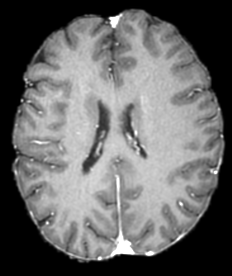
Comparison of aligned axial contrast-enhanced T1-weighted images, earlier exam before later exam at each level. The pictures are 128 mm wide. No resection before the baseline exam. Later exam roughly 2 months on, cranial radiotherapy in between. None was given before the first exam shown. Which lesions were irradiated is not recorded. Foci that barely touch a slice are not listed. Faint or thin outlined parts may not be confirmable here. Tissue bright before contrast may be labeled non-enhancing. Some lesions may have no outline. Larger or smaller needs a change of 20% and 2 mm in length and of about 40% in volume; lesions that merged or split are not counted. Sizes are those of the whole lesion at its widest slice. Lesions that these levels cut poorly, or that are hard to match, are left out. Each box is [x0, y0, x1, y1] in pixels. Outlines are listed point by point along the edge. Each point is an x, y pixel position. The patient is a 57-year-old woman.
Level 1, earlier: lesion in the right cerebral hemisphere, 6 mm, faint, outline 67,154 68,155 68,162 64,162 61,159 61,155 65,155.
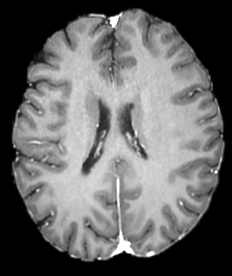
Level 1, later: the lesion in the right cerebral hemisphere measures 4 mm against 6 mm before (volume 0.03 to 0.01 mL), box [64, 156, 70, 161].
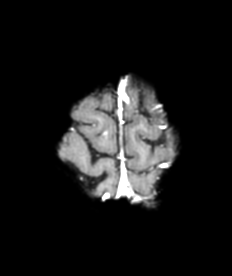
Level 2, earlier: lesion in the right frontal lobe, 4 mm, box [104, 131, 109, 136].
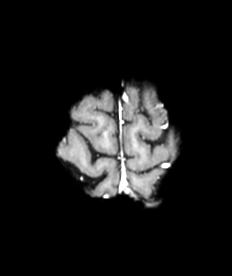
Level 2, later: the lesion in the right frontal lobe measures 3 mm against 4 mm before (volume 0.02 to 0.006 mL), box [102, 132, 106, 136].
- Lesions described: two.